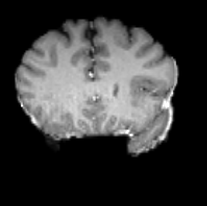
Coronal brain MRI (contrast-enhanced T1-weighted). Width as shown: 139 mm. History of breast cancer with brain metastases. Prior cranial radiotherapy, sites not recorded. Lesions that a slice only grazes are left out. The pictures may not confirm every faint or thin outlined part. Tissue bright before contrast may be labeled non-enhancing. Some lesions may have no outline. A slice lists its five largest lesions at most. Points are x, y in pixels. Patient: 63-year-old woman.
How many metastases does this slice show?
Two: 24 mm from end to end in two parts over the right frontotemporal region and 45 mm long and up to 6 mm thick over the left cerebral hemisphere.
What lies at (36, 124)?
Over the right frontotemporal region there is a sheet-like enhancing lesion, 24 mm from end to end in two parts.